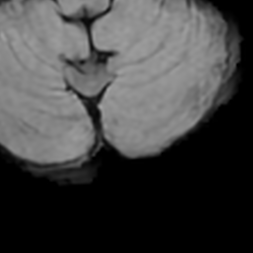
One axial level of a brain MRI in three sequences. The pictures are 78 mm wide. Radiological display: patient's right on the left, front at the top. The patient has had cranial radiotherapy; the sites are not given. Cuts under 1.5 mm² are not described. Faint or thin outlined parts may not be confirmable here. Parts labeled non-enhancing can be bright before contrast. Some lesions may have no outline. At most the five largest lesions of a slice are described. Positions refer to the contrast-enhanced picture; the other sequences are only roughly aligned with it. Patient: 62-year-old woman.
T2 FLAIR image.
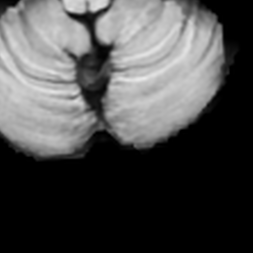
Unenhanced T1-weighted image.
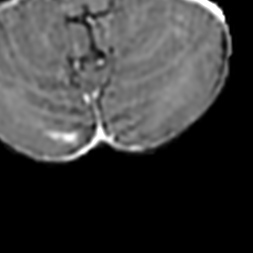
Post-contrast T1-weighted image.
Findings: An enhancing lesion in the right cerebellar hemisphere measures 9 × 5 mm.
Impression: Metastasis in the right cerebellar hemisphere.